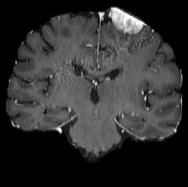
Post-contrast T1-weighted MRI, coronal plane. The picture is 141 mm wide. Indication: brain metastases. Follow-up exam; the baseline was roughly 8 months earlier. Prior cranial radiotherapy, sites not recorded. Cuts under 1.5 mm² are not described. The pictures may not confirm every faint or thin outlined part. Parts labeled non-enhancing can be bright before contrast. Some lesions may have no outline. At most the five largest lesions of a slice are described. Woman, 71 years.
An enhancing mass, 28 × 16 mm, lies in the left frontoparietal region. It is partly non-enhancing.